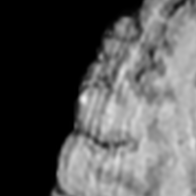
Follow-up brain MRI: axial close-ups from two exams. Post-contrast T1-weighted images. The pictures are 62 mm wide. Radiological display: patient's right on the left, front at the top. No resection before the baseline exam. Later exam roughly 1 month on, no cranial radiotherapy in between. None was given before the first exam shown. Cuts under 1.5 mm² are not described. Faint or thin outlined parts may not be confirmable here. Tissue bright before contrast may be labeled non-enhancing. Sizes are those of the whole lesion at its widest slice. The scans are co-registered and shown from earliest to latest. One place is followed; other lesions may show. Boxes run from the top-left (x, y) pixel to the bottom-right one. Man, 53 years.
First exam: 5 × 3 mm, 0.03 mL, box (78, 92) to (87, 105).
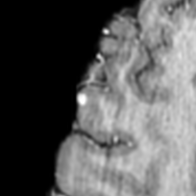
Second exam: 5 mm, 0.05 mL, box (76, 94) to (87, 107).
- The images follow a lesion at the surface of the right frontal region.
- On the second exam, it measures 5 mm, previously 5 mm (volume 0.03 to 0.05 mL).